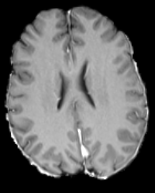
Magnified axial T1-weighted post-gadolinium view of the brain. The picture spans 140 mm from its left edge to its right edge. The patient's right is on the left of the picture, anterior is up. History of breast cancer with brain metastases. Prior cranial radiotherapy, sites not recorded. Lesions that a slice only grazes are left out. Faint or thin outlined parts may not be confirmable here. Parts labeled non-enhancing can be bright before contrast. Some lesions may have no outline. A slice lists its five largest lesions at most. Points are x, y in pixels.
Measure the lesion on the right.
About 64 mm long and up to 4 mm thick.
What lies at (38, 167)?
A sheet-like enhancing lesion on the right measures 64 mm long and up to 4 mm thick.